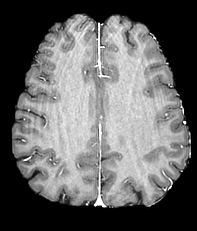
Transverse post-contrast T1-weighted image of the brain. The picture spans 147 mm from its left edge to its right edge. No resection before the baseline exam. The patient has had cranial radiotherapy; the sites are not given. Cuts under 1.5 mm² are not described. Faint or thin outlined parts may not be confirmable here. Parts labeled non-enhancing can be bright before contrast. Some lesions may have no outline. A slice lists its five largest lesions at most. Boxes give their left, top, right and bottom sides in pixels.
{"lesion 1": "enhancing nodule in the left frontoparietal region, 3 mm; box left=164, top=113, right=168, bottom=117"}